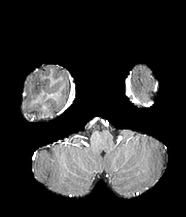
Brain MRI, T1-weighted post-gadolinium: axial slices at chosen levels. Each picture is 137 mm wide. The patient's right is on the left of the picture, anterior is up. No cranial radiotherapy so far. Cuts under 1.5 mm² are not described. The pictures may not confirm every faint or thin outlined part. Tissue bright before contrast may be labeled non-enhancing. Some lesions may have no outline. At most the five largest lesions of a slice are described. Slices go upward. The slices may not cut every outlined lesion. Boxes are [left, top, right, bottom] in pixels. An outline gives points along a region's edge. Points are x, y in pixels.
Slice 1: Lesion at the surface of the left temporal region, 2 mm, box [140, 64, 142, 67].
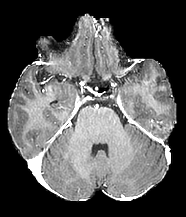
Slice 2: No lesion marked on this slice.
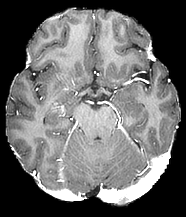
Slice 3: No metastasis is outlined at this level.
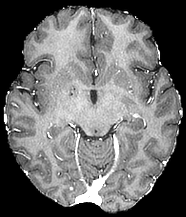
Slice 4: Metastasis near the tentorium on the right, 4 mm, box [69, 187, 73, 191].
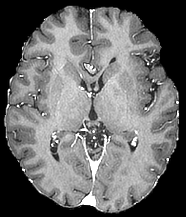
Slice 5: No lesion marked on this slice.
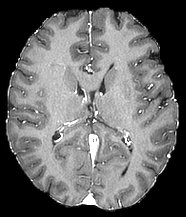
Slice 6: Enhancing lesion in the right temporoparietal region, 2 mm, box [34, 147, 36, 149].
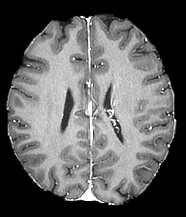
Slice 7: No lesion marked on this slice.
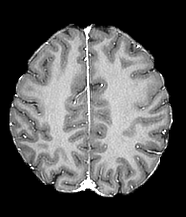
Slice 8: Lesion in the left frontoparietal region, 2 mm, box [145, 103, 147, 105].
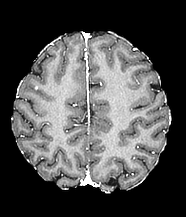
Slice 9: Enhancing metastasis in the right frontal lobe, 3 mm, box [34, 86, 38, 90].
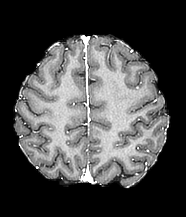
Slice 10: Enhancing metastasis in the left frontal lobe, 3 mm, box [135, 86, 139, 90].
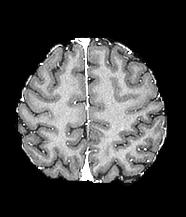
Slice 11: No metastasis recorded here.
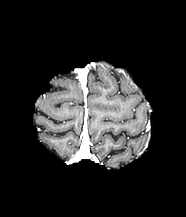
Slice 12: No lesion marked on this slice.
- Outlined metastases on these slices: six.
- The largest by volume, 4 mm, is near the tentorium on the right.